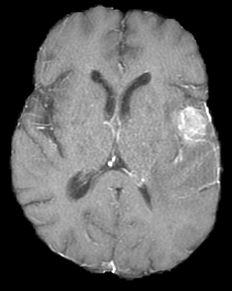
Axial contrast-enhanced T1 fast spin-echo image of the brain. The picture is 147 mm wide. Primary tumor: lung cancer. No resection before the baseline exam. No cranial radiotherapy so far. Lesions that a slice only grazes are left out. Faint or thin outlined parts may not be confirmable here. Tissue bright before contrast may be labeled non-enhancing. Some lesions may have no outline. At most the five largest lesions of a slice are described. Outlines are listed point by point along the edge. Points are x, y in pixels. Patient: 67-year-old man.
{"lesion 1": "centrally non-enhancing metastasis in the left cerebral hemisphere, 19 × 16 mm, small non-enhancing parts; outline (190, 108) (196, 112) (203, 124) (203, 131) (193, 138) (182, 136) (178, 130) (180, 114)"}